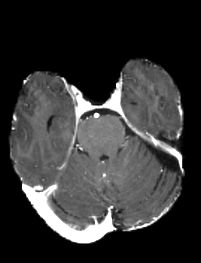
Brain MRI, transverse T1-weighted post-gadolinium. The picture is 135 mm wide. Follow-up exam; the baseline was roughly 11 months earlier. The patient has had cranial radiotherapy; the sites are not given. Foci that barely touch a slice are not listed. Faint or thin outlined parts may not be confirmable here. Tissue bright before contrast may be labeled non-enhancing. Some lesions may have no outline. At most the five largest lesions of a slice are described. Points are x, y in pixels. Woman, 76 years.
A sheet-like enhancing lesion, 12 mm from end to end in two parts, lies over the left temporal region. Position: parts at (178, 99) and (178, 105).